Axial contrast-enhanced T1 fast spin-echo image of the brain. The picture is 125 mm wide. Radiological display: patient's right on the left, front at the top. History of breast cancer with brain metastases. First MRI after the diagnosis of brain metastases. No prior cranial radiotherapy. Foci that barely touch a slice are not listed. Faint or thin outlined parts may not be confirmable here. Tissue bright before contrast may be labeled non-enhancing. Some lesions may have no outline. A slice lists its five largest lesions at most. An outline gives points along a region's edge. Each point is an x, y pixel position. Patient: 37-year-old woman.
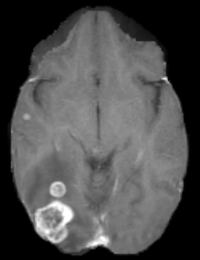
Findings: This slice shows two metastases. In the right cerebral hemisphere there is an enhancing lesion, 27 × 25 mm. It enhances as a rim around a non-enhancing center. Location in the picture: outline 54,198 59,198 73,207 73,216 68,220 66,225 67,233 58,240 51,239 43,233 39,233 35,227 37,223 35,222 35,209 37,206 44,205. There is an enhancing nodule in the right temporo-occipital region, measuring 12 × 11 mm. Its center does not enhance. Location in the picture: outline 57,179 63,180 67,184 67,191 61,197 53,195 49,190 49,186 51,185 52,181.
Impression: Multiple brain metastases.